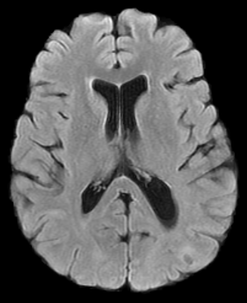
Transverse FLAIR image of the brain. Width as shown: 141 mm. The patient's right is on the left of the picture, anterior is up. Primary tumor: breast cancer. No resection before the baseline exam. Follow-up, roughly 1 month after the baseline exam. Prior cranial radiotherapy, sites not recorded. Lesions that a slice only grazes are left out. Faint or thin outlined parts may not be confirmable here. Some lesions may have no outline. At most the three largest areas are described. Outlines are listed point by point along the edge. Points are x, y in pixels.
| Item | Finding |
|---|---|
| Edema 1 | 10 × 7 mm in the left parieto-occipital region; outline (186, 244) (195, 250) (192, 255) (184, 255) (182, 261) (177, 255) |